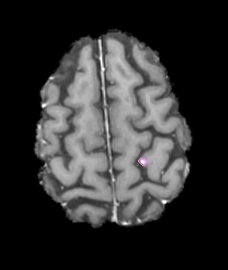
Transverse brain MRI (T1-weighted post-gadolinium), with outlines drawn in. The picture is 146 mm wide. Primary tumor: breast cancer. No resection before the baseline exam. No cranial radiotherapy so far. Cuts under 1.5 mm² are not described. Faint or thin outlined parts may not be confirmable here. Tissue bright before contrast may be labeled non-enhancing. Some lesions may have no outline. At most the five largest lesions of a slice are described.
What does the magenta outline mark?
An enhancing metastasis, 5 × 4 mm, lies in the left frontoparietal region.